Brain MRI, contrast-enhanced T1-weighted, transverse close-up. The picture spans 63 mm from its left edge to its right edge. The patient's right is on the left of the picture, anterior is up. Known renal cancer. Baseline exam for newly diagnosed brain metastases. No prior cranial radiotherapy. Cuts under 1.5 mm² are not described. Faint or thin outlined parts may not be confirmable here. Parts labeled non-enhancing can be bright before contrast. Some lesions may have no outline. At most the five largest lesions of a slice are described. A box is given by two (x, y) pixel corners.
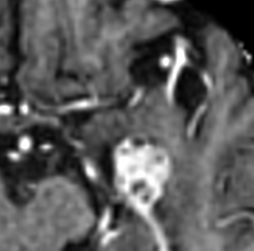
Findings: In the left cerebral hemisphere there is a metastatic lesion, 20 × 16 mm. It has a non-enhancing center. In the picture: box (114, 139)-(174, 216).
Impression: Metastasis in the left cerebral hemisphere.